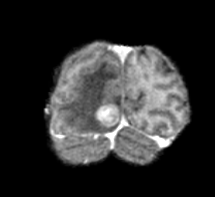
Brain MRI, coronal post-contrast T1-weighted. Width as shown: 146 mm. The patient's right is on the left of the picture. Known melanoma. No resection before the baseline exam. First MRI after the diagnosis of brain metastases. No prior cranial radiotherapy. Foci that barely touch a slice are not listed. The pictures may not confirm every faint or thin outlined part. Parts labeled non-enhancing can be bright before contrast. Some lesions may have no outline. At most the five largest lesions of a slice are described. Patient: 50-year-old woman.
- There is a metastatic lesion near the tentorium on the right, measuring 18 × 17 mm.